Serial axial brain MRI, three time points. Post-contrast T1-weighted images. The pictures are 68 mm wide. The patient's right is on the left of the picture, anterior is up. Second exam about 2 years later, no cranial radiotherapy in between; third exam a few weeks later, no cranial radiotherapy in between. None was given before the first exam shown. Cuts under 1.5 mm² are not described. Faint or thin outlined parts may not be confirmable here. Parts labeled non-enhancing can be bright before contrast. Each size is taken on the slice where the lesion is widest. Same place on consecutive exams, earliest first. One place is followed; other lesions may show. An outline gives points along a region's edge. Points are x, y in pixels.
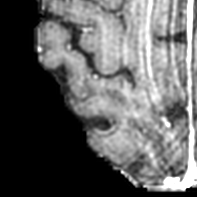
First exam: no lesion outlined at this place.
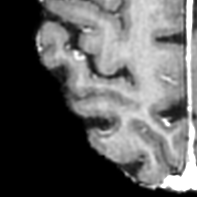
Second exam: 6 × 3 mm, 0.04 mL, outline (73, 50) (78, 50) (81, 56) (86, 56) (86, 60) (75, 60) (72, 55).
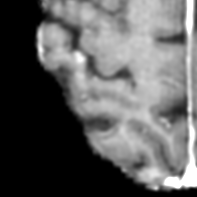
Third exam: 5 × 4 mm, 0.05 mL, outline (75, 50) (80, 50) (84, 56) (82, 65) (74, 61).
- Target: a metastasis in the right frontoparietal region.
- On the second exam, it is new, measuring 6 mm.
- On the third exam, it measures 5 mm against 6 mm before (volume 0.04 to 0.05 mL).